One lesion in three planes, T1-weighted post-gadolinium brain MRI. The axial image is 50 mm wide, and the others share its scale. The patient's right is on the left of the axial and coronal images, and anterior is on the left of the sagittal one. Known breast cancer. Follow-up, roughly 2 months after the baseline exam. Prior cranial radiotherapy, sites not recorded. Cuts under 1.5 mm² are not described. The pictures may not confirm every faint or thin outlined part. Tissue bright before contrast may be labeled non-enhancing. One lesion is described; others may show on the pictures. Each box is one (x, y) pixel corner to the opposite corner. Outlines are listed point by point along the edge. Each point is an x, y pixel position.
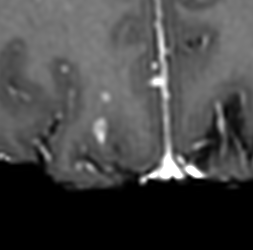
Axial: 6 × 4 mm, outline 96,117 108,121 108,141 102,147 89,131.
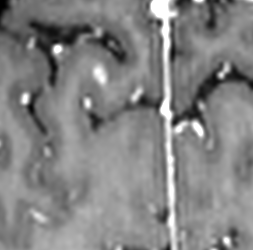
Coronal: 4 mm, box (90, 65) to (108, 83).
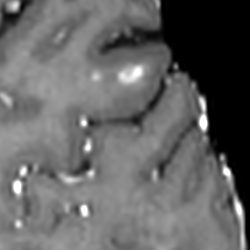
Sagittal: 6 × 4 mm, outline 124,64 146,65 144,82 120,84 117,71.
Findings: There is an enhancing lesion in the right parieto-occipital region. Overall size: 6 × 4 mm axially, 4 mm craniocaudally; volume 0.04 mL.